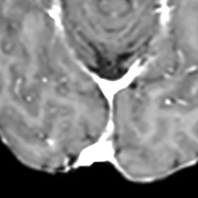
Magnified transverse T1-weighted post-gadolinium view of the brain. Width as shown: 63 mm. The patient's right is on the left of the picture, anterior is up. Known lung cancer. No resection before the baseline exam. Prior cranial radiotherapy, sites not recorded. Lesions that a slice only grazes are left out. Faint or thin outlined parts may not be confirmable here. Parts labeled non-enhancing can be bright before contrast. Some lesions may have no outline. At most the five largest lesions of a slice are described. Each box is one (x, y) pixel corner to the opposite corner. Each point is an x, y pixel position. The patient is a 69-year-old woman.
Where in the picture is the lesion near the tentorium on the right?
Box (46, 137) to (57, 148).
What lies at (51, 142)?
An enhancing nodule, 4 mm, lies near the tentorium on the right.